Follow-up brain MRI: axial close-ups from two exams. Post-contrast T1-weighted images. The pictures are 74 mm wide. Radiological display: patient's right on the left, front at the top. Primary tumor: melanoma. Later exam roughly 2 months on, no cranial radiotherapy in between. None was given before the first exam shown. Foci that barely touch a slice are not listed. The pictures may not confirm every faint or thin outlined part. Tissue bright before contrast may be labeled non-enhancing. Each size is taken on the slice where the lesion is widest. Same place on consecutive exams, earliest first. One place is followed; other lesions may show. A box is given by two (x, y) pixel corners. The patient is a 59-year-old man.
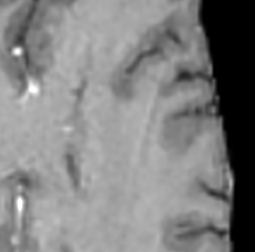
First exam: no lesion outlined at this place.
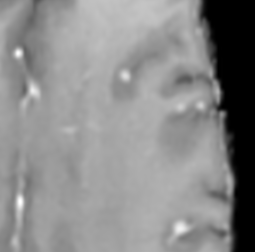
Second exam: 4 mm, 0.008 mL, box (196, 102)-(208, 110).
{"lesion": "lesion in the left frontal lobe", "second exam": "was not there before and measures 4 mm"}